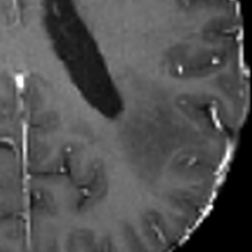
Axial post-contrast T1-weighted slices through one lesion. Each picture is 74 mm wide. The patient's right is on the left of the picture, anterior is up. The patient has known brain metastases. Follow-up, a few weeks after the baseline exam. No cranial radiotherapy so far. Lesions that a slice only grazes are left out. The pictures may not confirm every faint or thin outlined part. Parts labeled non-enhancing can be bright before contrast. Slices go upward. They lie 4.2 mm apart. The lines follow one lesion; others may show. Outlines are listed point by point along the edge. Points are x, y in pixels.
Slice 1: the lesion has no outline here.
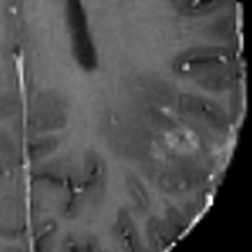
Slice 2: 15 mm from end to end in three parts, parts at outline 164,108 171,108 174,111 173,115 170,116 167,113 164,113 163,112 and outline 166,134 173,134 175,136 174,148 170,148 169,143 165,140 and outline 185,126 197,133 198,148 193,149 188,138 178,130.
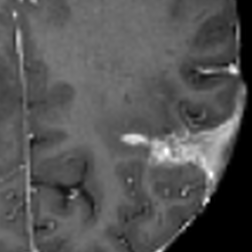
Slice 3: 22 mm long and up to 4 mm thick, outline 187,118 191,119 191,123 187,123 189,136 172,144 168,149 158,149 153,156 149,144 126,144 120,140 121,134 147,134 150,139 166,137 173,132 179,132 179,121.
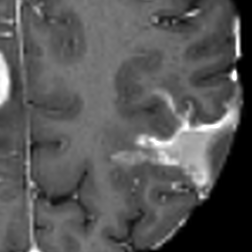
Slice 4: 34 mm long and up to 5 mm thick, outline 153,92 170,92 175,106 182,113 187,111 191,105 188,120 193,127 219,125 220,130 213,132 210,127 206,127 197,140 193,132 184,132 163,153 157,165 149,161 119,165 111,156 122,148 141,151 143,155 151,153 149,149 135,144 136,134 154,134 164,139 179,130 179,120.
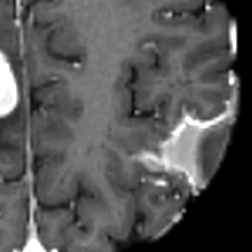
Slice 5: 25 mm from end to end in three parts, parts at outline 141,148 156,152 157,158 150,165 142,165 140,161 127,159 130,155 137,155 and outline 159,144 163,144 163,147 158,148 and outline 182,104 186,104 188,112 196,109 197,117 203,121 202,127 180,125.
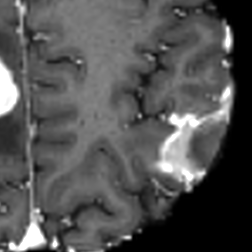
Slice 6: 16 mm from end to end in two parts, parts at outline 159,144 164,144 161,157 157,155 and outline 173,113 178,113 182,118 185,118 187,113 190,113 191,114 191,117 190,118 187,118 185,120 175,120 170,123 170,118 172,116 172,114.
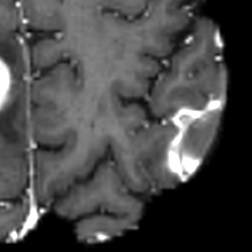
Slice 7: 25 mm from end to end in two parts, parts at outline 171,160 181,167 187,167 191,161 197,160 198,167 195,172 180,178 173,173 170,167 and outline 213,101 218,101 220,107 208,113 202,125 195,120 185,120 175,127 173,117 181,109 204,110.
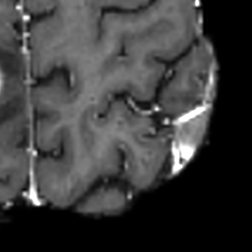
Slice 8: 22 mm from end to end in three parts, parts at outline 174,147 180,151 178,175 171,173 174,164 172,150 and outline 197,108 203,108 204,110 203,111 200,111 196,115 196,117 195,118 191,118 188,120 183,121 182,122 182,130 181,131 179,130 179,119 181,117 181,115 183,113 186,113 192,110 195,110 and outline 188,148 192,157 183,159 180,153.
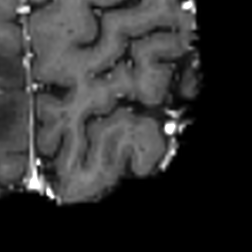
Slice 9: the lesion has no outline here.
The images show enhancing tissue at the cavity margin over the left parietal region. It extends over 34 mm in the axial plane and 32 mm in height; volume 1.7 mL.